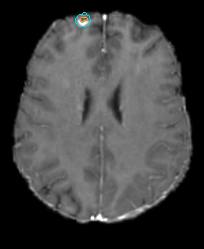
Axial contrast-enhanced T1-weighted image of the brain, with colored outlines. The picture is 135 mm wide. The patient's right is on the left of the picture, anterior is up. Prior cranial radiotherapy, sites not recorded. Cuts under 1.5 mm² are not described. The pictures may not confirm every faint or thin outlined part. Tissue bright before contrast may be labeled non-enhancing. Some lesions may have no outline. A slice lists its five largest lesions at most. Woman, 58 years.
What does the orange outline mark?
The non-enhancing core, 4 mm.
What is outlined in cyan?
An enhancing nodule, 10 × 9 mm, lies in the right frontal lobe. It has a non-enhancing center.